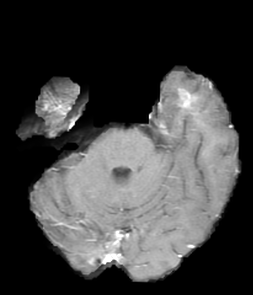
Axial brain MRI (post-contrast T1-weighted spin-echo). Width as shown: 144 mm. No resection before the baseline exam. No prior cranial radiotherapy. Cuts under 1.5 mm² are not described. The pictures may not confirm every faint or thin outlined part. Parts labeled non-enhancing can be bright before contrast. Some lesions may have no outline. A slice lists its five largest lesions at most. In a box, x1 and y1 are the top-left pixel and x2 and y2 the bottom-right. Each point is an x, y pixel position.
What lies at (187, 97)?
A metastatic lesion in the left temporal lobe measures 14 × 10 mm.
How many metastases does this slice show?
One: 14 × 10 mm in the left temporal lobe.